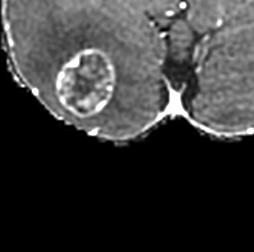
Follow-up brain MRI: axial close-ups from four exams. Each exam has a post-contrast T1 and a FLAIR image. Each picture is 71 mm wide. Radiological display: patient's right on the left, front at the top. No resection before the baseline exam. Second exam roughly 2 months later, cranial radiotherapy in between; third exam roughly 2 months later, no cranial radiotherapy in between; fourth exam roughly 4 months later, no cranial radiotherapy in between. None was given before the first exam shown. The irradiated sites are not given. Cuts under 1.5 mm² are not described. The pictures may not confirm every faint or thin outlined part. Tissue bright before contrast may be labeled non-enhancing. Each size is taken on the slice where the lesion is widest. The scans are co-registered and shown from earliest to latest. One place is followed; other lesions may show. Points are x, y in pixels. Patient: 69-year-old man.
First exam: 22 × 18 mm, 3.1 mL, (84, 84).
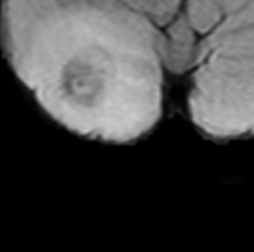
First exam, FLAIR: edema 35 × 28 mm at this level, 6.5 mL in all.
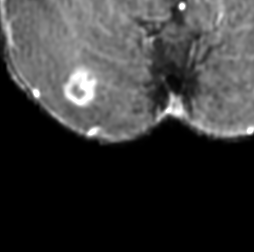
Second exam: 13 × 10 mm, 0.54 mL, (80, 89).
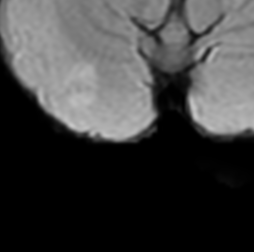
Second exam, FLAIR image.
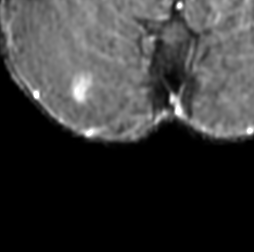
Third exam: 10 × 7 mm, 0.21 mL, (80, 89).
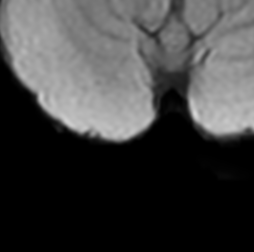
Third exam, FLAIR image.
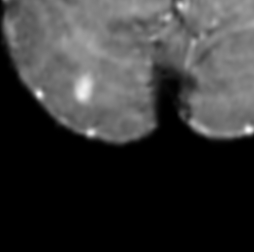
Fourth exam: 10 × 8 mm, 0.15 mL, (82, 84).
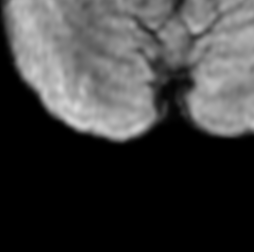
Fourth exam, FLAIR image.
The images follow a metastasis in the right cerebellar hemisphere. On the second exam, it decreased from 22 to 13 mm (volume 3.1 to 0.54 mL). On the third exam, it has shrunk from 13 to 10 mm (volume 0.54 to 0.21 mL). On the fourth exam, it measures 10 mm against 10 mm before (volume 0.21 to 0.15 mL). Over the same time the edema decreased from 6.5 to 0 mL.